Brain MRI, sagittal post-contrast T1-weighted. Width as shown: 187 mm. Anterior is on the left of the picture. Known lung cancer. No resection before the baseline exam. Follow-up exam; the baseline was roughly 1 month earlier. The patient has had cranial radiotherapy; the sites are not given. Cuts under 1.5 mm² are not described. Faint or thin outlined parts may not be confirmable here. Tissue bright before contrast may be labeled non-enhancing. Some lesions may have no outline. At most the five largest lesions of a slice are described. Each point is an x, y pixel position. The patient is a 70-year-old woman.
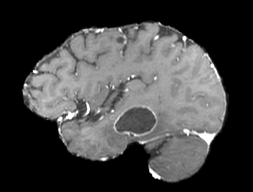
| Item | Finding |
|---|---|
| Lesion 1 | largely non-enhancing lesion in the left temporo-insular region, 34 × 25 mm; (137, 120) |
| Lesion 2 | lesion in the left frontal lobe, 10 × 10 mm; (121, 40) |